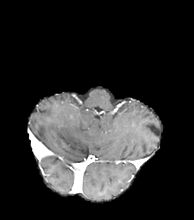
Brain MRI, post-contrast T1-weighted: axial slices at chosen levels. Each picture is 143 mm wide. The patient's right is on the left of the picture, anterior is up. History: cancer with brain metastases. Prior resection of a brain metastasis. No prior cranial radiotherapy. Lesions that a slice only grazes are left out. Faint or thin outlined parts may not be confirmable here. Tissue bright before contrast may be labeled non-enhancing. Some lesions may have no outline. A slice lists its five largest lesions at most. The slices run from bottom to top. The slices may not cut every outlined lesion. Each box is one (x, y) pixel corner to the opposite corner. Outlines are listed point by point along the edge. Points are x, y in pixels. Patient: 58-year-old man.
Slice 1: No lesion marked on this slice.
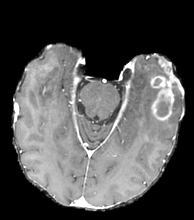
Slice 2: Outlined tumor tissue touching the cavity in the left cerebral hemisphere, 42 × 19 mm in three parts, parts at box (150, 75) to (174, 121) and box (162, 65) to (164, 67) and box (164, 69) to (168, 74); surgical cavity in the left temporal lobe, 4 mm; box (155, 80) to (160, 84).
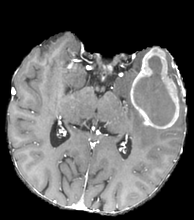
Slice 3: Outlined tumor tissue touching the cavity in the left cerebral hemisphere, 62 × 35 mm, box (131, 47) to (179, 130); surgical cavity in the left temporal lobe, 18 × 9 mm; box (165, 66) to (178, 89).
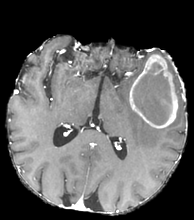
Slice 4: Outlined tumor tissue touching the cavity in the left cerebral hemisphere, 58 × 36 mm, box (130, 53) to (178, 130).
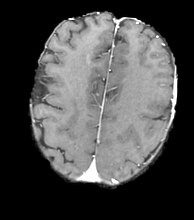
Slice 5: No lesion marked on this slice.
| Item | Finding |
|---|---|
| Cavity | in the left temporal lobe, 25 × 15 mm, with 45 mL of outlined tumor touching it |